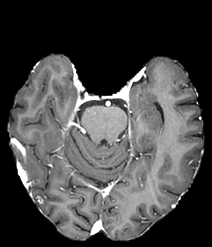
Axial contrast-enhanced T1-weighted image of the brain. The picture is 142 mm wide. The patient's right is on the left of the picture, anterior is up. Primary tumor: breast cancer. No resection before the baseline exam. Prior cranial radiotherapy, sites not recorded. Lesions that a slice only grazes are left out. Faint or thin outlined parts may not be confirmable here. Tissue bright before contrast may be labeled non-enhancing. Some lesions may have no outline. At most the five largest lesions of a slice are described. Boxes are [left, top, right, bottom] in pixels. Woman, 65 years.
An enhancing metastasis near the tentorium on the right measures 7 × 5 mm. In the picture: box [36, 196, 44, 204].